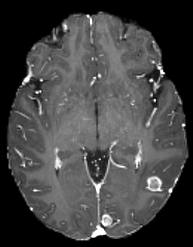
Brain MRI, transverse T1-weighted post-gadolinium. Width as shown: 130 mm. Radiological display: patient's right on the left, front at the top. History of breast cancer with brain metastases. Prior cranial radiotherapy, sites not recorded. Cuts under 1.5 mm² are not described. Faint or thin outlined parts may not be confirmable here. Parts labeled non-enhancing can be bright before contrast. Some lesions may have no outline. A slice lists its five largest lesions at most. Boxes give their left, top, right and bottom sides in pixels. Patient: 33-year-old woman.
- Three metastases lie at this level.
- In the right frontal lobe there is an enhancing lesion, 6 × 4 mm. In the picture: box left=62, top=24, right=68, bottom=31.
- An enhancing metastasis in the left occipital lobe measures 10 × 8 mm. Location in the picture: box left=101, top=213, right=112, bottom=227.
- In the left cerebral hemisphere there is a metastatic lesion, 13 × 12 mm. Location in the picture: box left=146, top=177, right=163, bottom=191.